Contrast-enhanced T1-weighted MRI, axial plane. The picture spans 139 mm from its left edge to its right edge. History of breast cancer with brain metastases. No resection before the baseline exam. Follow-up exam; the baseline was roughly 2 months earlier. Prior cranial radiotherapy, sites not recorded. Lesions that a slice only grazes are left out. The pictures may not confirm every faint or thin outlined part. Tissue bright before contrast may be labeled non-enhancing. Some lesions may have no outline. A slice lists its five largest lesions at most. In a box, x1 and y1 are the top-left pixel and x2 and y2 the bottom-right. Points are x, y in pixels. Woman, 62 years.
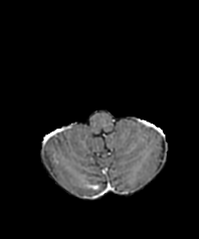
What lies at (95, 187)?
There is a metastasis in the right cerebellar hemisphere, measuring 9 × 4 mm.
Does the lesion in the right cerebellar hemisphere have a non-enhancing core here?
No non-enhancing core is outlined in it.